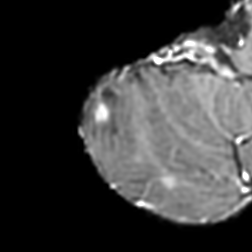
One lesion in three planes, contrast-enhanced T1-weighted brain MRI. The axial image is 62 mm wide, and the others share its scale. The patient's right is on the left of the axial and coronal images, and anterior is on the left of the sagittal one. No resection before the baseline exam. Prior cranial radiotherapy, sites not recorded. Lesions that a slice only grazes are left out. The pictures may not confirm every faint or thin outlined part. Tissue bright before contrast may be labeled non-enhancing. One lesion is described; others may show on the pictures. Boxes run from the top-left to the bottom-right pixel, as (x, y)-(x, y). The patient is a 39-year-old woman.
Axial: 5 × 5 mm, box (93, 104)-(110, 124).
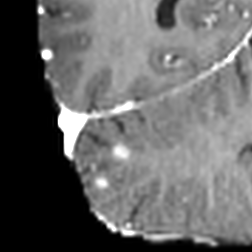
Coronal: 4 mm, box (93, 174)-(110, 189).
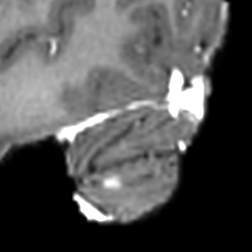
Sagittal: 5 × 4 mm, box (104, 174)-(124, 189).
Findings: The images show a metastasis in the right cerebellar hemisphere. Overall size: 5 × 5 mm axially, 4 mm craniocaudally; volume 0.04 mL.